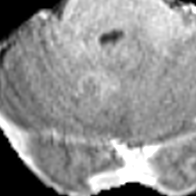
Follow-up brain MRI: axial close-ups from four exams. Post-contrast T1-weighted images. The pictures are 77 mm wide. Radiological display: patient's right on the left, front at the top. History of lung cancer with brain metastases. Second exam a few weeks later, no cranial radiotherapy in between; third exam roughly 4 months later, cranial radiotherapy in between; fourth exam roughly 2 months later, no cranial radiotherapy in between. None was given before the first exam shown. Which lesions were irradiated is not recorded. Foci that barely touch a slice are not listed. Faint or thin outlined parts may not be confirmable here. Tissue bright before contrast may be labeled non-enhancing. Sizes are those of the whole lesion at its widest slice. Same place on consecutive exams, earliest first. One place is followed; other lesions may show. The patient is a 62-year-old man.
First exam: 19 × 15 mm, 1.6 mL, faint.
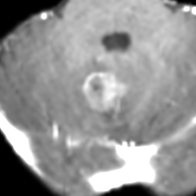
Second exam: 18 × 16 mm, 2.2 mL.
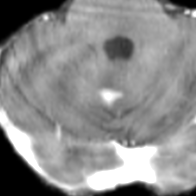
Third exam: 10 × 8 mm, 0.26 mL.
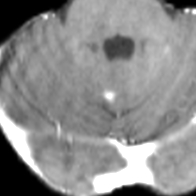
Fourth exam: 7 × 6 mm, 0.13 mL.
{"lesion": "lesion in the right cerebellar hemisphere", "second exam": "measures 18 mm against 19 mm before (volume 1.6 to 2.2 mL)", "third exam": "has shrunk from 18 to 10 mm", "fourth exam": "has shrunk from 10 to 7 mm (volume 0.26 to 0.13 mL)"}